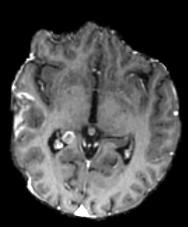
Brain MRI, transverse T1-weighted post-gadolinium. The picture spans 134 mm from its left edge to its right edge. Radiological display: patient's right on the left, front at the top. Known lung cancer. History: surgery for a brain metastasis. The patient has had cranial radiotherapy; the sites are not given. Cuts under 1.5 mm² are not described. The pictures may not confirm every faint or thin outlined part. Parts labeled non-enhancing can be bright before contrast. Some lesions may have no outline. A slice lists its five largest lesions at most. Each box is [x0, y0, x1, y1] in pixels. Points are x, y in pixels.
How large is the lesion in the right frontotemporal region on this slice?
About 14 mm long and up to 5 mm thick.
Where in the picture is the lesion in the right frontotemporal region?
Box [17, 92, 36, 101].